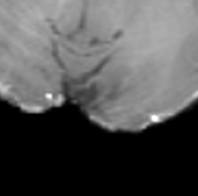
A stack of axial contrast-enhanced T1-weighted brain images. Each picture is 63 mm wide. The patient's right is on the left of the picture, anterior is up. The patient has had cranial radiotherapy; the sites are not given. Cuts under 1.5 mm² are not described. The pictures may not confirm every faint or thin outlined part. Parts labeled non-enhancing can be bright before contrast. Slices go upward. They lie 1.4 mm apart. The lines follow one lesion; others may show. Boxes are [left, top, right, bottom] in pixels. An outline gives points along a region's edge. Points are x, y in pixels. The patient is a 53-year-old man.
Slice 1: the lesion has no outline here.
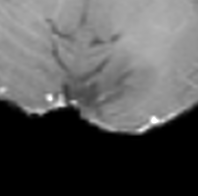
Slice 2: 2 mm, faint, box [98, 94, 105, 100].
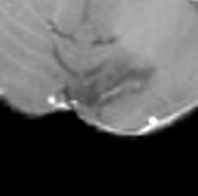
Slice 3: 13 mm long and up to 2 mm thick, faint, outline 127,80 137,80 140,82 140,86 134,87 129,85 123,87 117,94 110,94 108,98 103,98 103,94 108,94 113,90 114,87 122,85.
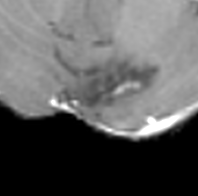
Slice 4: 9 × 4 mm, faint, outline 127,80 137,80 140,82 140,86 127,87 123,94 115,94 113,92 114,87 122,85.
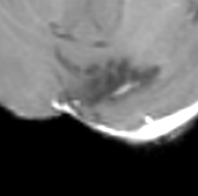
Slice 5: 9 × 3 mm in two parts, faint, parts at outline 121,85 129,86 125,93 116,94 115,93 and outline 136,81 139,81 140,84 139,85 136,85 135,82.
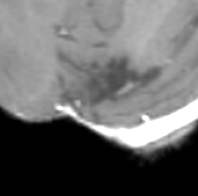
Slice 6: 6 × 3 mm, faint, outline 129,80 133,81 133,87 129,87 125,93 120,94 120,88 125,87.
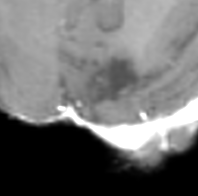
Slice 7: 2 mm, faint, box [121, 88, 127, 94].
The images show enhancement along the surgical cavity in the left cerebellar hemisphere. It extends over 13 mm in the axial plane and 8 mm in height; volume 0.09 mL.